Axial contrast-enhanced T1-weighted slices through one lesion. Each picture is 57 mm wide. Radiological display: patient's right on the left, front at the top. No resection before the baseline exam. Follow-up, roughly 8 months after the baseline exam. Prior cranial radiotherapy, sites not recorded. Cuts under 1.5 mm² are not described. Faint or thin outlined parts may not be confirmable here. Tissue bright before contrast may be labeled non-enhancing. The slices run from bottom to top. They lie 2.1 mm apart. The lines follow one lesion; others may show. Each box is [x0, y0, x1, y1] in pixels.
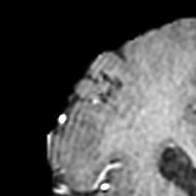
Slice 1: the lesion has no outline here.
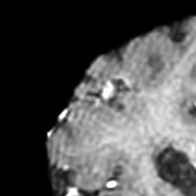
Slice 2: 7 × 2 mm in two parts, parts at box [106, 81, 112, 86] and box [123, 78, 130, 86].
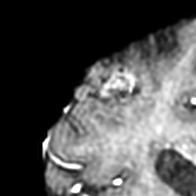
Slice 3: 9 × 6 mm, box [108, 69, 137, 92].
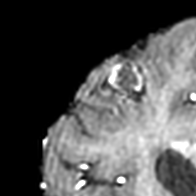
Slice 4: 11 × 9 mm, with a non-enhancing core, box [108, 62, 142, 91].
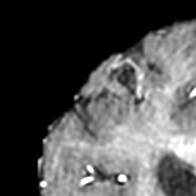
Slice 5: 14 × 9 mm, with a non-enhancing core, box [110, 59, 144, 98].
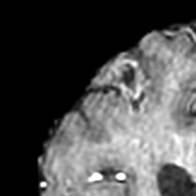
Slice 6: 13 × 9 mm, with a non-enhancing core, box [110, 59, 143, 98].
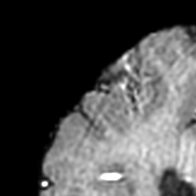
Slice 7: 8 × 3 mm in two parts, parts at box [120, 77, 127, 91] and box [122, 62, 132, 73].
{"lesion": "ring-enhancing metastasis in the right frontal lobe", "size": "14 × 9 mm axial, 13 mm high, 0.58 mL", "non-enhancing core": "38%"}